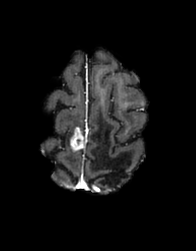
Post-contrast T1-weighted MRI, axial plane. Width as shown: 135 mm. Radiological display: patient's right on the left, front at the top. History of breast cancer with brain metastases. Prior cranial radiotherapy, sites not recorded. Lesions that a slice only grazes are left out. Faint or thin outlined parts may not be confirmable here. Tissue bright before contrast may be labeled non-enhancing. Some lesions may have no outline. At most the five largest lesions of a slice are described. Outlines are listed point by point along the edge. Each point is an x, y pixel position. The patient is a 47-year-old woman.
There is an enhancing lesion in the right frontal lobe, measuring 18 × 12 mm. A small part of it does not enhance. In the picture: outline 75,127 81,129 85,138 84,149 76,152 70,148 69,142.